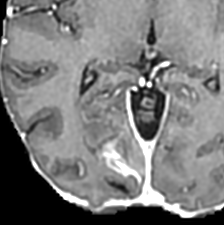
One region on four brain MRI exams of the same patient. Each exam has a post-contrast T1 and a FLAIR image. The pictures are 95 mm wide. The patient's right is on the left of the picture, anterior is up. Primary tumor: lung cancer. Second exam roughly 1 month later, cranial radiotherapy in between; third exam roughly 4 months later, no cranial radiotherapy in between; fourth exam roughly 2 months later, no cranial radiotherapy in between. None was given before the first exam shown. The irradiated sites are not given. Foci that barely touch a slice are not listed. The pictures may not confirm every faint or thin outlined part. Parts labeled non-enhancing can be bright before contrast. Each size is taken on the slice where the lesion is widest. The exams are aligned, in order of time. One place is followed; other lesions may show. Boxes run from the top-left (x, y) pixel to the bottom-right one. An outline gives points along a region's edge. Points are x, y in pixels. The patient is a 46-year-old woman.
First exam: 33 × 16 mm, 1.9 mL, parts at box (99, 140) to (132, 177) and box (119, 132) to (124, 135) and outline 133,168 136,168 139,171 139,172 142,177 142,181 139,183 136,179 136,177 137,176 137,175 133,172 133,171 132,170.
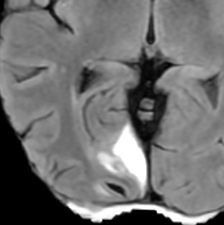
First exam, FLAIR: edema 23 × 20 mm at this level.
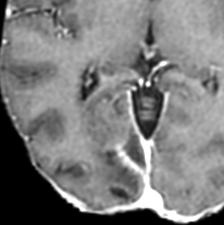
Second exam: 16 × 7 mm, 0.65 mL, outline 121,143 127,155 140,167 139,173 120,164 115,152 116,145.
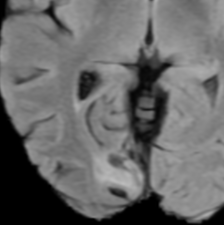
Second exam, FLAIR: edema 25 × 15 mm at this level, 6.9 mL in all.
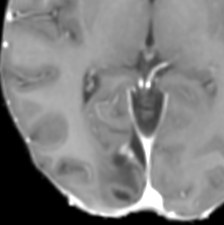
Third exam: 9 × 5 mm, 0.08 mL, box (120, 145) to (134, 160).
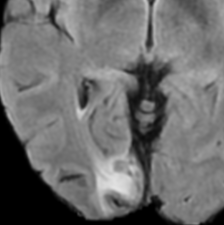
Third exam, FLAIR: edema 25 × 22 mm at this level.
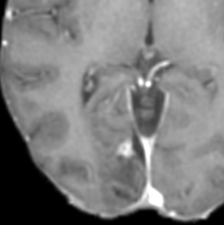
Fourth exam: 9 × 6 mm, 0.16 mL, box (117, 139) to (134, 157).
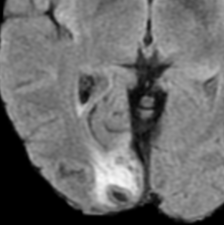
Fourth exam, FLAIR: edema 32 × 26 mm at this level.
{"lesion": "enhancing tissue at the cavity margin in the right parieto-occipital region", "second exam": "is smaller: 16 mm, previously 33 mm (volume 1.9 to 0.65 mL)", "third exam": "is smaller: 9 mm, previously 16 mm (volume 0.65 to 0.08 mL)", "fourth exam": "measures 9 mm, previously 9 mm (volume 0.08 to 0.16 mL)"}